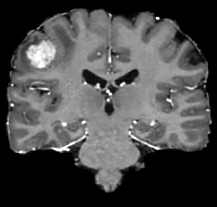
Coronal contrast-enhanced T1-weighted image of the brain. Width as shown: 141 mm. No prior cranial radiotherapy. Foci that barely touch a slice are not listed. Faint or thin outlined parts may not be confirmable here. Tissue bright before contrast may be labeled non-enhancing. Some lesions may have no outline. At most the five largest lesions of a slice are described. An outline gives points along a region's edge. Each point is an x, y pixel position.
- An enhancing lesion in the right frontoparietal region measures 22 × 19 mm. Position: outline 42,40 53,42 58,52 48,68 36,69 29,66 26,50 29,45 37,44.